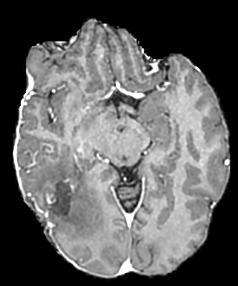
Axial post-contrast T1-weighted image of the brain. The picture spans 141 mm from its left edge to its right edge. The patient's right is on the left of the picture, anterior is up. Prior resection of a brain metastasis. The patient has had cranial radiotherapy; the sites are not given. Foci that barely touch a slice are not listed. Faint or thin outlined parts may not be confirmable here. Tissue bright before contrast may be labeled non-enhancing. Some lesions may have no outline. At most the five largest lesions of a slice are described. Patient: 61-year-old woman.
A resection cavity of 22 × 16 mm lies in the right temporal lobe. Enhancing tissue at the cavity margin in the right temporal lobe measures 4 mm. In the right cerebral hemisphere there is enhancing tissue at the cavity margin, 5 × 3 mm.